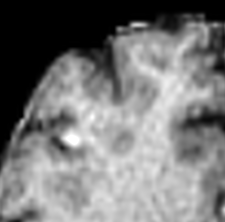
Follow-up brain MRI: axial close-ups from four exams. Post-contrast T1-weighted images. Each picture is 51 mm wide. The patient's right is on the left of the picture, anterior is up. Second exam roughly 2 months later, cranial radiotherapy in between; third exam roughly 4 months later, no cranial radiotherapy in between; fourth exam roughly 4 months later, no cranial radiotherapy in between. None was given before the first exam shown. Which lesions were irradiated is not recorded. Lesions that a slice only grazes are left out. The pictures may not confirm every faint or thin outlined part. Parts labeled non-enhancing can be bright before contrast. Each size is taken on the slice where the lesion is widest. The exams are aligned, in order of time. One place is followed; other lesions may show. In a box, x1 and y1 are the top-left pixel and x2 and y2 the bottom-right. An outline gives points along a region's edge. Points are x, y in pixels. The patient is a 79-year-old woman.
First exam: 5 × 4 mm, 0.04 mL, outline 65,131 74,131 82,139 82,145 78,147 64,146 63,133.
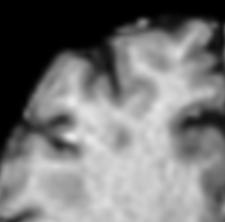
Second exam: 4 mm, 0.02 mL, box x1=63 y1=128 x2=76 y2=143.
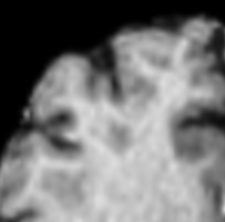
Third exam: 4 mm, 0.02 mL, box x1=63 y1=128 x2=76 y2=143.
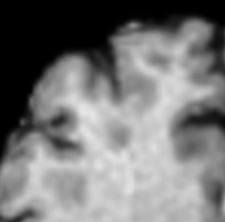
Fourth exam: 5 mm, 0.02 mL, faint, box x1=60 y1=128 x2=76 y2=141.
Findings: A lesion in the right frontal lobe is followed. On the second exam, it measures 4 mm against 5 mm before (volume 0.04 to 0.02 mL). On the third exam, it measures 4 mm against 4 mm before (volume 0.02 to 0.02 mL). On the fourth exam, it measures about the same, 5 mm.